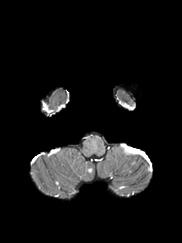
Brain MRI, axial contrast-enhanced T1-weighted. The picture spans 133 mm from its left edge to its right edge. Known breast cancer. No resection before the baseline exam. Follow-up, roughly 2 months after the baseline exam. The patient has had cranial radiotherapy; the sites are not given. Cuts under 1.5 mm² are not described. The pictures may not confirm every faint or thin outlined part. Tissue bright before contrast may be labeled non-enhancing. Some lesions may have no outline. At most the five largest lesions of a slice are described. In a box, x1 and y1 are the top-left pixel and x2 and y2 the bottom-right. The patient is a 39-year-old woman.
Findings: This slice shows five metastases. An enhancing nodule, 4 mm, lies in the right cerebellar hemisphere. In the picture: box x1=56 y1=181 x2=59 y2=186. An enhancing metastasis in the cerebellum near the midline measures 4 mm. In the picture: box x1=88 y1=168 x2=93 y2=173. An enhancing lesion in the left cerebellar hemisphere measures 5 mm. Location in the picture: box x1=119 y1=186 x2=125 y2=189. A metastasis, 2 mm, lies in the left cerebellar hemisphere. Position: box x1=129 y1=171 x2=131 y2=173. A lesion, 5 mm, lies in the left cerebellar hemisphere. It is faint on this slice. In the picture: box x1=131 y1=160 x2=136 y2=165.
Impression: Multiple brain metastases.